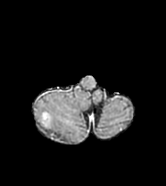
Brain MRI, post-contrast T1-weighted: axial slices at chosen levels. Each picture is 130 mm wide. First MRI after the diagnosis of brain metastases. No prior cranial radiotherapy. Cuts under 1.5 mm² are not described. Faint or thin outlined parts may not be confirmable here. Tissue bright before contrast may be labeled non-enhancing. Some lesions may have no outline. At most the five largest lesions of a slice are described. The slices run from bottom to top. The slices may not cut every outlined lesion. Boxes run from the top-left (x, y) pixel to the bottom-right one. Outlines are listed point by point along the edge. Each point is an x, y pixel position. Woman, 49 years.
Slice 1: Enhancing lesion in the right cerebellar hemisphere, 15 × 9 mm.
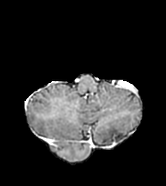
Slice 2: No metastasis is outlined at this level.
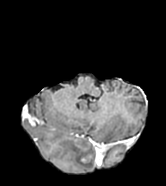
Slice 3: Metastatic lesion in the right cerebral hemisphere, 11 × 7 mm.
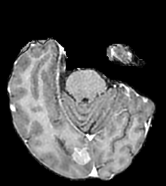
Slice 4: Metastasis in the right cerebral hemisphere, 17 × 15 mm.
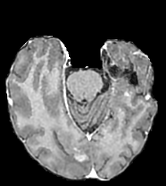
Slice 5: Enhancing metastasis in the right cerebral hemisphere, 14 × 9 mm; enhancing lesion in the left temporal lobe, 6 × 4 mm.
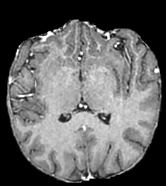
Slice 6: No lesion marked on this slice.
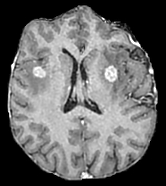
Slice 7: Enhancing metastasis in the right fronto-insular region, 12 × 10 mm; metastasis in the left subinsular region, 14 × 11 mm.
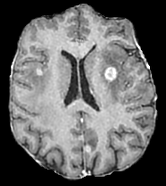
Slice 8: Enhancing lesion in the right fronto-insular region, 8 × 6 mm; enhancing lesion in the paramedian parietal region, 4 mm; enhancing lesion in the paramedian parietal region, 6 × 5 mm; metastasis in the left subinsular region, 12 × 11 mm.
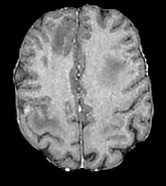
Slice 9: Metastatic lesion in the right frontal lobe, 9 × 8 mm.
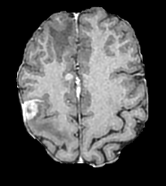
Slice 10: Enhancing lesion in the right frontal lobe, 18 × 14 mm; enhancing nodule in the right frontal lobe, 8 × 6 mm.
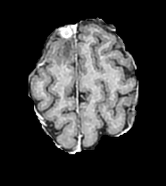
Slice 11: Metastatic lesion in the right frontal lobe, 13 × 12 mm.
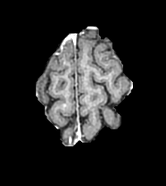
Slice 12: Enhancing nodule in the right frontal lobe, 4 mm.
Findings: 11 metastases are outlined on this exam, with a total volume of 7.1 mL. The largest by volume lies in the right cerebral hemisphere and measures 17 × 15 mm. Ten lie above the tentorium and one below it.
Impression: Multiple brain metastases.